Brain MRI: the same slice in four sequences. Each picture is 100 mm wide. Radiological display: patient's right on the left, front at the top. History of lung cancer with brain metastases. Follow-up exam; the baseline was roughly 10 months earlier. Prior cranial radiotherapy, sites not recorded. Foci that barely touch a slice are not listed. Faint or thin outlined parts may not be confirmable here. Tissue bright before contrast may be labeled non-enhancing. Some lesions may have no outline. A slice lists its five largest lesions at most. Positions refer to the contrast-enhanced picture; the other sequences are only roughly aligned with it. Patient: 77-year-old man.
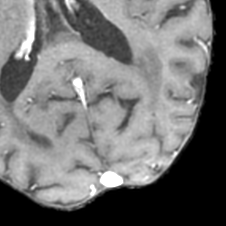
Post-contrast T1-weighted image.
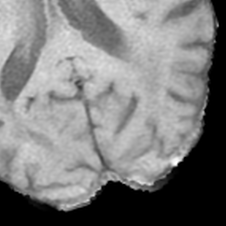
Unenhanced T1-weighted image.
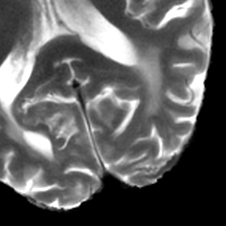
T2-weighted image.
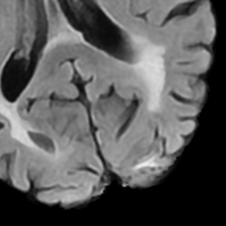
T2 FLAIR image.
{"lesion 1": "enhancing lesion in the left occipital lobe, 11 × 7 mm in four parts, edema 9 × 4 mm beside it"}